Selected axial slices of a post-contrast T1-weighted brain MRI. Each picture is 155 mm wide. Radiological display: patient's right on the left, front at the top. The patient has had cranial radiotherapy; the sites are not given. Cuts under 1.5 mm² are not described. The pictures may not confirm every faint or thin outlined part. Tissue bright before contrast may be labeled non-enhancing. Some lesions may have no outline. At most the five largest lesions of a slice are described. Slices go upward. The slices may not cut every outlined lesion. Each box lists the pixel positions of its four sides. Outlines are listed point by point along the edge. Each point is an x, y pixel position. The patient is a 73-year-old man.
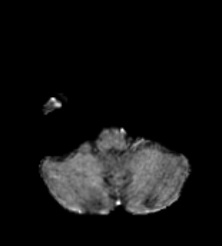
Slice 1: No metastasis recorded here.
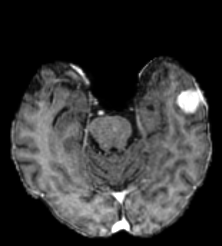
Slice 2: Lesion in the brainstem, 4 mm, box left=113, top=127, right=117, bottom=132.
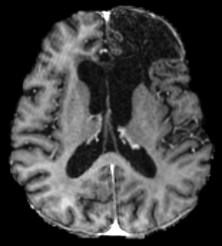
Slice 3: No lesion marked on this slice.
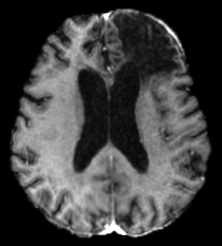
Slice 4: Thin, surface-based enhancing metastasis over the left frontal region, 33 mm long and up to 3 mm thick, outline (150, 14) (152, 14) (154, 17) (156, 17) (158, 19) (162, 20) (162, 21) (177, 35) (177, 37) (182, 45) (182, 50) (180, 50) (179, 46) (177, 45) (175, 38) (173, 37) (171, 34) (167, 33) (167, 31) (165, 28) (163, 27) (161, 24) (159, 24) (157, 23) (155, 20) (153, 20) (152, 18) (150, 17).
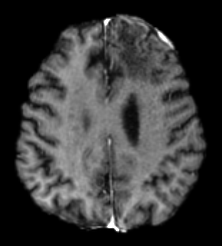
Slice 5: Sheet-like enhancing lesion over the left frontal region, 20 mm long and up to 4 mm thick, outline (154, 27) (165, 34) (175, 47) (170, 47) (164, 40) (160, 39).
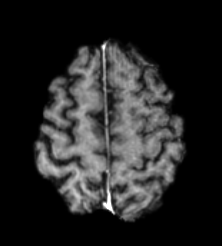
Slice 6: No lesion marked on this slice.
Number of metastases: two; total tumor volume 1.3 mL. The largest by volume lies over the left frontal region and measures 33 × 6 mm. Supratentorial: one; infratentorial: one.